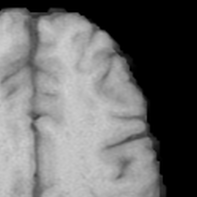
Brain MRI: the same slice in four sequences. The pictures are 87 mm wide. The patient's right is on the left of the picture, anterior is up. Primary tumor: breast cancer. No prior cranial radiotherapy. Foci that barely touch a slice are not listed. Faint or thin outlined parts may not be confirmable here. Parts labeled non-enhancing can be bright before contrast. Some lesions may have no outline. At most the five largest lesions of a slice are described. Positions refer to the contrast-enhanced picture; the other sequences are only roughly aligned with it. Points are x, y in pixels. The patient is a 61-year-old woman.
Unenhanced T1-weighted image.
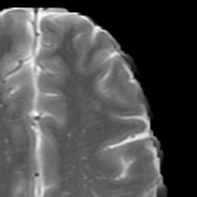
T2-weighted image.
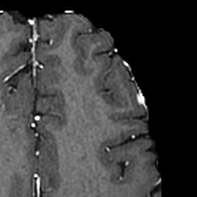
Post-contrast T1-weighted image.
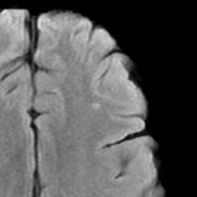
T2 FLAIR image.
- There is a sheet-like enhancing lesion over the left frontal region, measuring 10 mm long and up to 4 mm thick. In the picture: (139, 97).